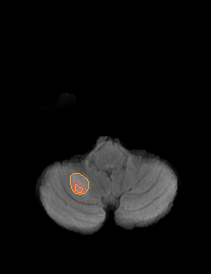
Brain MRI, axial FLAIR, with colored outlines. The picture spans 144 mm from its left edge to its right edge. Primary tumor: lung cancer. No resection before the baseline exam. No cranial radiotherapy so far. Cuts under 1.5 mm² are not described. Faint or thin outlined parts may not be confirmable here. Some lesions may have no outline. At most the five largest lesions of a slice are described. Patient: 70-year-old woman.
Red: tumor; orange: edema.
- In the right cerebellar hemisphere there is a lesion, 8 × 6 mm. Surrounding edema measures 15 × 12 mm on this slice.